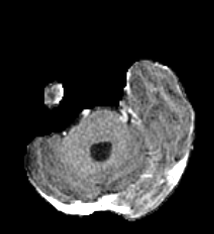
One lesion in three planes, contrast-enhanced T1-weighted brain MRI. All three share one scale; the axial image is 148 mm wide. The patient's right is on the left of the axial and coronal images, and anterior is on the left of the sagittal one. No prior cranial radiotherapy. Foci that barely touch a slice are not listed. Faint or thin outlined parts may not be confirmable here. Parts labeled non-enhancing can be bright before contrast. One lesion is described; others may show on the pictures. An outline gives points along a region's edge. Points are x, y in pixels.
Axial: 9 × 6 mm, outline 121,109 124,109 126,114 128,115 128,121 121,121 119,119 122,115.
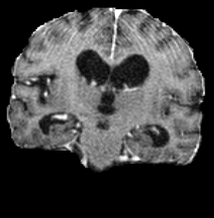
Coronal: 7 × 5 mm, outline 119,155 128,156 128,160 120,161.
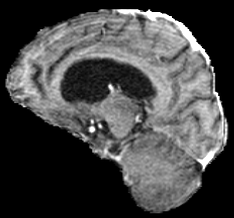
Sagittal: 8 × 5 mm, outline 111,155 116,156 122,155 121,160 119,161 112,160 110,156.
- There is an enhancing nodule in the left posterior fossa.
- It measures 9 × 6 mm in the axial plane and 4 mm in total height, with a volume of 0.10 mL.